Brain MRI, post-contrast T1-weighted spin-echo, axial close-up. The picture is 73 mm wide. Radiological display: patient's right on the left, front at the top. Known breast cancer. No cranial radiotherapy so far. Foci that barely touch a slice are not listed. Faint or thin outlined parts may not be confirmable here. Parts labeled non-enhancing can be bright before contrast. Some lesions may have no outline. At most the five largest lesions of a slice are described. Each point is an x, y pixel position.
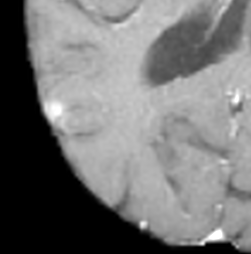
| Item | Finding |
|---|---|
| Lesion 1 | metastasis in the right temporoparietal region, 8 × 8 mm; (49, 102) |